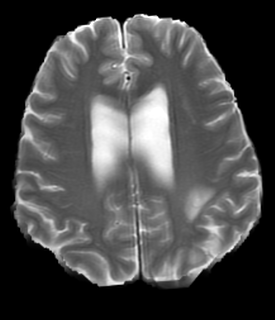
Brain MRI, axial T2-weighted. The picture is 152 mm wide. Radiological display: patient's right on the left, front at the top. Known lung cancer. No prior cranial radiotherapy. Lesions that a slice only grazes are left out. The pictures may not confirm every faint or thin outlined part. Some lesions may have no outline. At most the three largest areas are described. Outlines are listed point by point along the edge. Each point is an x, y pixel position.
- A lesion of 3 mm in the left frontoparietal region has surrounding bright signal, in keeping with edema, over 23 × 14 mm. Extent of the bright signal: outline 194,186 211,187 217,195 199,218 189,223 186,219 185,198.
- An area of bright signal 12 × 11 mm across, in keeping with edema, touches no outlined lesion on this slice. Extent of the bright signal: outline 194,248 203,249 208,257 199,267 192,267 187,262 189,252.